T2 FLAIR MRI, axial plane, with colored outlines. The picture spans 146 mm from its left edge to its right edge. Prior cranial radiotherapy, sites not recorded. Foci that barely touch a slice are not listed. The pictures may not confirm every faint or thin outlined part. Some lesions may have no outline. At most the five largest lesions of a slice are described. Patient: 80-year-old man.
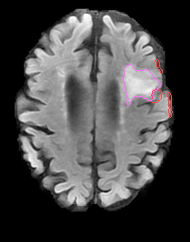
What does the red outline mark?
Over the left frontal region there is a lesion, 45 mm from end to end in four parts.
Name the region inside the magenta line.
FLAIR-bright signal (edema or treatment change), covering 5.0 cm² of this slice.